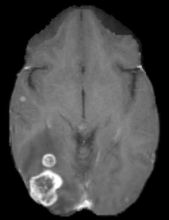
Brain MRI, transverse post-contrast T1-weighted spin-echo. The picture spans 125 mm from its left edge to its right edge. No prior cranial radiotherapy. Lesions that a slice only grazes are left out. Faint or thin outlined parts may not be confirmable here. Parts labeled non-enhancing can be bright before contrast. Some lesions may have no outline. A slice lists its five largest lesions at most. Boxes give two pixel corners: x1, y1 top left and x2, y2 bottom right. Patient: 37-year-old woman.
An enhancing lesion in the right cerebral hemisphere measures 27 × 25 mm. It enhances as a rim around a non-enhancing center. In the picture: box x1=29 y1=168 x2=62 y2=203. In the right temporo-occipital region there is an enhancing nodule, 12 × 11 mm. Its center does not enhance. Position: box x1=42 y1=153 x2=57 y2=167. A lesion, 3 mm, lies in the left occipital lobe. It barely stands out from the surrounding brain here. In the picture: box x1=127 y1=196 x2=130 y2=199.